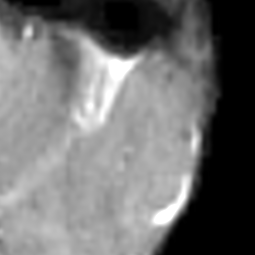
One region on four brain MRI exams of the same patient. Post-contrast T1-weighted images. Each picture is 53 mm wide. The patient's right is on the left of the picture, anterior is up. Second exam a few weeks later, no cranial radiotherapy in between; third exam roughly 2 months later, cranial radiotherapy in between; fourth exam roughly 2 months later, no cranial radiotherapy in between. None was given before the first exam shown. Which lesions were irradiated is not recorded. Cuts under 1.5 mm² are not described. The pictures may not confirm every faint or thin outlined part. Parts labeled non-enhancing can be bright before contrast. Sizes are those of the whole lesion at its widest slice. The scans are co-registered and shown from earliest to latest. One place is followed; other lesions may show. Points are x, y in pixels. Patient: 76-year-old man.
First exam: no lesion outlined at this place.
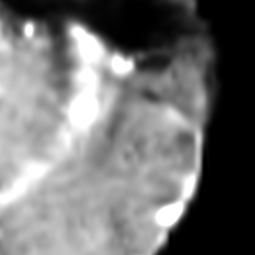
Second exam: no lesion outlined at this place.
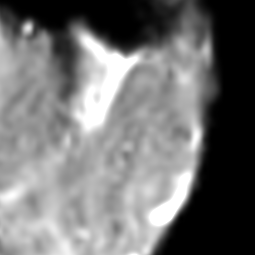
Third exam: no lesion outlined at this place.
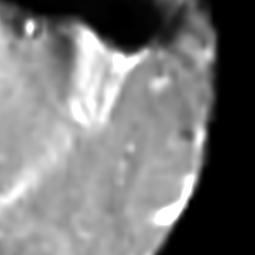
Fourth exam: 6 × 4 mm, 0.05 mL, (156, 83).
- A lesion in the left temporal lobe is followed.
- On the second exam, it has no outline yet.
- On the third exam, it has no outline yet.
- On the fourth exam, it has newly appeared (6 mm).